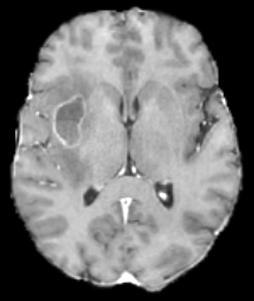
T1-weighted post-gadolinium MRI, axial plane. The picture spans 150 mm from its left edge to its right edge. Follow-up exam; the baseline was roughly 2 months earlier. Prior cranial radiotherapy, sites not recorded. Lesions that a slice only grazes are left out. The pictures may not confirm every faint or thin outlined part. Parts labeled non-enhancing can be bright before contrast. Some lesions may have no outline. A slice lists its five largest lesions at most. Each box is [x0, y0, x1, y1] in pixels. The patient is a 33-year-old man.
A poorly enhancing lesion, 33 × 22 mm, lies in the right cerebral hemisphere. Position: box [53, 95, 87, 149].